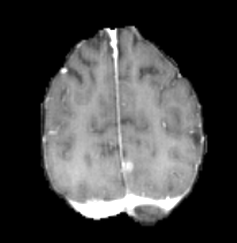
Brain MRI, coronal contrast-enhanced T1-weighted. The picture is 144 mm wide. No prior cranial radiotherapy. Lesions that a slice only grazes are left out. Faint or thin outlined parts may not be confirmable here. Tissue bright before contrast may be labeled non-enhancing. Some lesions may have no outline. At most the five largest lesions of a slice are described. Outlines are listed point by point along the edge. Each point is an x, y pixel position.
- There is an enhancing lesion near the tentorium on the left, measuring 9 × 8 mm. Location in the picture: outline (127, 160) (132, 160) (133, 164) (135, 165) (132, 173) (125, 173) (123, 170) (123, 163).